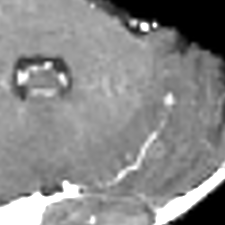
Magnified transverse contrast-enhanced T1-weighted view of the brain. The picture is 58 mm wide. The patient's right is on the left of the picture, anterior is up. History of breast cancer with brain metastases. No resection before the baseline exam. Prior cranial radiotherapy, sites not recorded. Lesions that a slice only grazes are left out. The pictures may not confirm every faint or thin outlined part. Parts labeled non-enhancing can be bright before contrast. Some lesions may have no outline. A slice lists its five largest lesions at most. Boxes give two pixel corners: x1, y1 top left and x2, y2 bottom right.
An enhancing lesion, 4 mm, lies in the left cerebellar hemisphere. In the picture: box x1=164 y1=95 x2=175 y2=111.